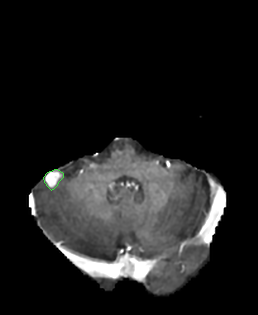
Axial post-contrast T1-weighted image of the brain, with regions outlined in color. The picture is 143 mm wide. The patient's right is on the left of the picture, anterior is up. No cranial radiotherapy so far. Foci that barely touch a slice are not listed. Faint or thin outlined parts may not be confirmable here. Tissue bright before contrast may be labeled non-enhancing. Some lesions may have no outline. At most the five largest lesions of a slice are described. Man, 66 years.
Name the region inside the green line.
An enhancing lesion in the right cerebellar hemisphere measures 12 × 10 mm.